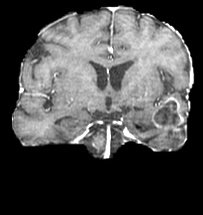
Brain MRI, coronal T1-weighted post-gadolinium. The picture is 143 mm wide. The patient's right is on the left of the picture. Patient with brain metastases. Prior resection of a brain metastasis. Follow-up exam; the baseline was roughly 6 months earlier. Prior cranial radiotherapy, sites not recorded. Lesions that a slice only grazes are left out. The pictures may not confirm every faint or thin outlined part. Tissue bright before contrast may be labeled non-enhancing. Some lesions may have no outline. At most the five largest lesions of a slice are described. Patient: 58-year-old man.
Enhancing tissue at the cavity margin in the left temporal lobe measures 26 × 23 mm. A rim of enhancement surrounds a non-enhancing core.